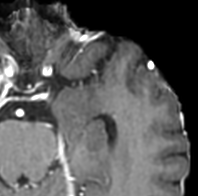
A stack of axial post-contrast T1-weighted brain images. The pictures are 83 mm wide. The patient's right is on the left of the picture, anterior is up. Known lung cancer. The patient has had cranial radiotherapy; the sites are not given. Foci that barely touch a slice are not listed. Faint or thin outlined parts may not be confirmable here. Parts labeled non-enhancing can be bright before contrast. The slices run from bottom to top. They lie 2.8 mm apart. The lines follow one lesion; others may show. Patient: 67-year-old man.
Slice 1: the lesion has no outline here.
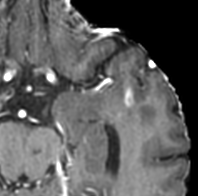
Slice 2: 8 × 5 mm.
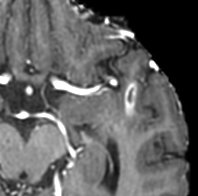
Slice 3: 14 × 7 mm, with a non-enhancing core.
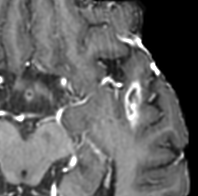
Slice 4: 20 × 9 mm, with a non-enhancing core.
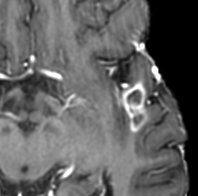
Slice 5: 21 × 14 mm, with a non-enhancing core.
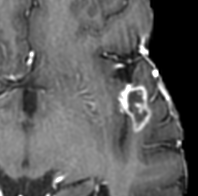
Slice 6: 21 × 14 mm, with a non-enhancing core.
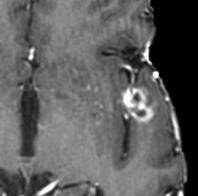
Slice 7: 18 × 14 mm, with a non-enhancing core.
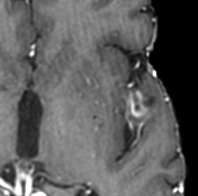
Slice 8: 13 × 10 mm.
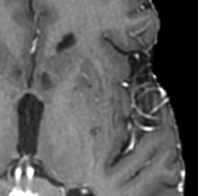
Slice 9: the lesion has no outline here.
The images show enhancing tissue at the cavity margin in the left temporo-insular region. It extends over 21 mm in the axial plane and 20 mm in height; volume 2.3 mL. The non-enhancing core makes up 19% of its volume.